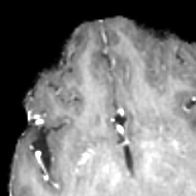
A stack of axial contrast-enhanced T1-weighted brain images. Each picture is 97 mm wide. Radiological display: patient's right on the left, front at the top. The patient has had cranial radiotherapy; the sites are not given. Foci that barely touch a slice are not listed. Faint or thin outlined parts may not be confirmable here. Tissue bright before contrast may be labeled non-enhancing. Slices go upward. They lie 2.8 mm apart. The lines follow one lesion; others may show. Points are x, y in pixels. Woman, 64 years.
Slice 1: the lesion has no outline here.
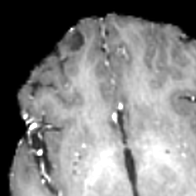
Slice 2: 15 × 11 mm, with a non-enhancing core, (76, 40).
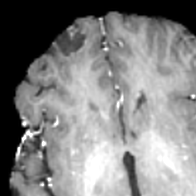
Slice 3: 18 × 13 mm, with a non-enhancing core, (72, 42).
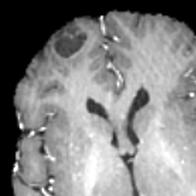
Slice 4: 20 × 15 mm, with a non-enhancing core, (67, 45).
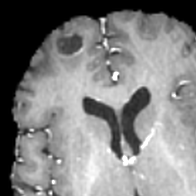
Slice 5: 18 × 14 mm, with a non-enhancing core, (68, 45).
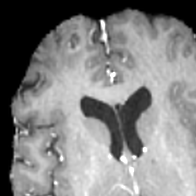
Slice 6: 13 × 11 mm, with a non-enhancing core, (74, 42).
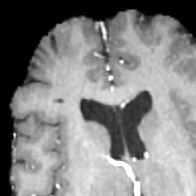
Slice 7: the lesion has no outline here.
- There is a largely non-enhancing lesion in the right frontal lobe.
- Overall size: 20 × 15 mm axially, 15 mm craniocaudally; volume 2.2 mL.
- The non-enhancing core makes up 65% of its volume.